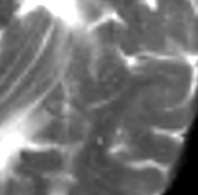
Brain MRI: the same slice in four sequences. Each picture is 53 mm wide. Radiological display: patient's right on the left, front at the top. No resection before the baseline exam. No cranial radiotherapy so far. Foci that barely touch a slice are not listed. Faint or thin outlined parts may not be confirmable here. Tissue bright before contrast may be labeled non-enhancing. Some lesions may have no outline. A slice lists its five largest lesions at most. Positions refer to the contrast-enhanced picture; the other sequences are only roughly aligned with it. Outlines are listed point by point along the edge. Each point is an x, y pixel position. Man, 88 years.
T2-weighted image.
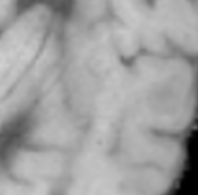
Pre-contrast T1-weighted image.
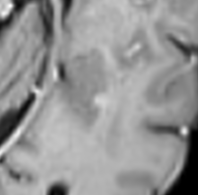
T1-weighted post-gadolinium image.
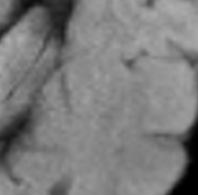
FLAIR image.
Findings: A lesion, 6 × 5 mm, lies in the left temporal lobe. It barely stands out from the surrounding brain here. No surrounding edema is seen on this slice. Location in the picture: outline 97,92 110,95 110,108 90,107 90,96.
Impression: Poorly enhancing lesion in the left temporal lobe.